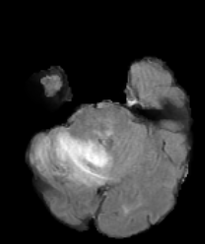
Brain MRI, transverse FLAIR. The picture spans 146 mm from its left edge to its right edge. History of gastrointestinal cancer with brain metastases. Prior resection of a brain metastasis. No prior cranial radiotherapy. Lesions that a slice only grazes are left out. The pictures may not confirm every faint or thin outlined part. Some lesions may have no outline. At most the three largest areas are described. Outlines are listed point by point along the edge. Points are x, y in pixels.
Findings: Bright signal of 56 × 32 mm borders the surgical cavity in the right cerebellar hemisphere. Extent of the bright signal: outline 59,132 69,132 74,138 102,145 112,157 109,180 105,184 91,187 80,184 69,178 69,173 50,156 45,163 37,157 37,146 43,139 49,138 53,147.
Impression: Perilesional edema.